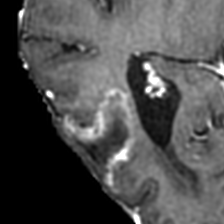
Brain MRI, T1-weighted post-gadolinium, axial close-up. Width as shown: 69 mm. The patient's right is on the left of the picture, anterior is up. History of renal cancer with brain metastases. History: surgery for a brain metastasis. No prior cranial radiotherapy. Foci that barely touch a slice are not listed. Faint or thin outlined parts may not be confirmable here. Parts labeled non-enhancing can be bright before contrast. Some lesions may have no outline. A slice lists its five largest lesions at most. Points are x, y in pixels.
There is a surgical cavity in the right cerebral hemisphere, 30 × 21 mm on this slice. Position: (112, 131). Enhancing tissue at the cavity margin, 28 × 16 mm in two parts, lies in the right cerebral hemisphere. Position: parts at (95, 120) and (119, 156).